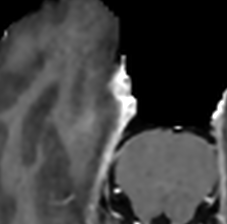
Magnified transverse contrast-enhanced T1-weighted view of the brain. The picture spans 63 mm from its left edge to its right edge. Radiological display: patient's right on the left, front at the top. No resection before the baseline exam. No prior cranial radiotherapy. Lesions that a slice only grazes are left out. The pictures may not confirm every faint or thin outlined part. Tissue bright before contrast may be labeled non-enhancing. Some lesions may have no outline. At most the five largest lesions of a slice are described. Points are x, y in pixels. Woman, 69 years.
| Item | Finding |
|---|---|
| Lesion 1 | thin, surface-based enhancing metastasis over the right temporal region, 17 mm long and up to 6 mm thick; (122, 84) |